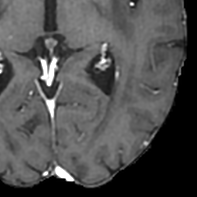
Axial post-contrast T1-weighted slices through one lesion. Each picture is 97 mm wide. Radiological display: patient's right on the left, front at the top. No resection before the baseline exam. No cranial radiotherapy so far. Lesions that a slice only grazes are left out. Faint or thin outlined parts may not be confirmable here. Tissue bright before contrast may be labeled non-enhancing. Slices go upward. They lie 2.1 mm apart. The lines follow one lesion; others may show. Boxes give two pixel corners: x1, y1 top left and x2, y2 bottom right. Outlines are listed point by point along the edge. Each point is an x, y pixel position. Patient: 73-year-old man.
Slice 1: the lesion has no outline here.
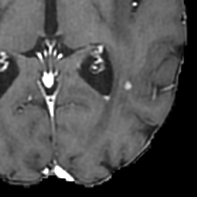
Slice 2: 4 mm, box x1=124 y1=82 x2=132 y2=89.
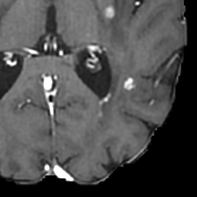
Slice 3: 6 × 5 mm, outline 128,78 133,78 133,89 131,90 122,87.
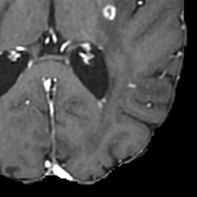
Slice 4: 4 mm, box x1=129 y1=84 x2=136 y2=88.
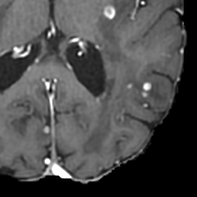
Slice 5: 11 × 7 mm in two parts, parts at box x1=143 y1=82 x2=151 y2=91 and box x1=143 y1=92 x2=147 y2=97.
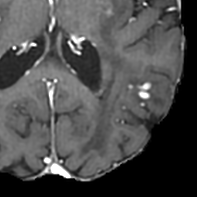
Slice 6: 12 × 9 mm in two parts, parts at outline 129,85 132,85 132,88 129,88 and outline 146,82 151,83 151,88 146,91 150,97 143,99 139,95 141,90 140,86.
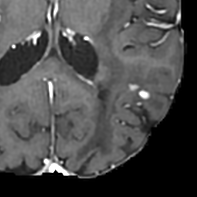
Slice 7: 11 × 4 mm in two parts, parts at outline 130,85 137,85 137,89 132,91 130,90 and outline 141,90 149,93 147,99 143,99 139,95 139,91.
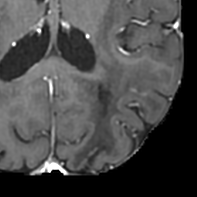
Slice 8: 2 mm, faint, box x1=143 y1=93 x2=146 y2=96.
There is an enhancing lesion in the left temporoparietal region. It measures 12 × 9 mm in the axial plane and 13 mm in total height, with a volume of 0.23 mL.